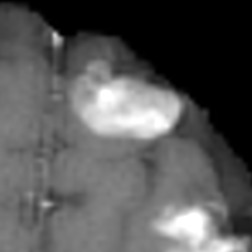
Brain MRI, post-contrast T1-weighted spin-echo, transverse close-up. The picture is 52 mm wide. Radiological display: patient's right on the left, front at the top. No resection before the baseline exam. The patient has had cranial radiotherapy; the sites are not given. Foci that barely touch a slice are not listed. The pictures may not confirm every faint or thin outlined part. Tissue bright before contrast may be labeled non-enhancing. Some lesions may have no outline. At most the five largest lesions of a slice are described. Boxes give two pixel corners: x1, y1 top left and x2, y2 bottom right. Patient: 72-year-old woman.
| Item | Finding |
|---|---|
| Lesion 1 | metastasis in the left frontal lobe, 29 × 16 mm; box x1=77 y1=50 x2=203 y2=142 |
| Lesion 2 | enhancing mass in the left frontal lobe, 20 × 11 mm in the part shown; box x1=158 y1=202 x2=251 y2=251 |